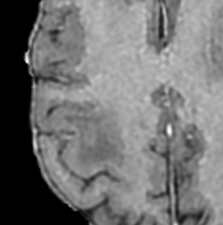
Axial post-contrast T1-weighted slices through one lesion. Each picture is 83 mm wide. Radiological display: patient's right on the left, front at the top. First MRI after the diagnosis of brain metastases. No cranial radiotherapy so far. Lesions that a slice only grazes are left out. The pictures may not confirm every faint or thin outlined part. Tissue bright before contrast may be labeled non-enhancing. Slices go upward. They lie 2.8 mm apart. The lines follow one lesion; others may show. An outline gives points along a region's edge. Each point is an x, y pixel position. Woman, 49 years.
Slice 1: the lesion has no outline here.
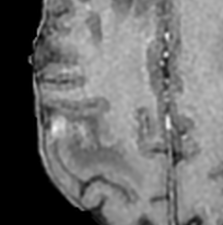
Slice 2: 14 × 10 mm, outline (59, 115) (65, 116) (73, 125) (82, 125) (86, 133) (74, 134) (64, 140) (54, 140) (49, 131) (52, 120).
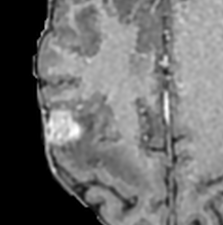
Slice 3: 15 × 14 mm, outline (63, 106) (75, 114) (84, 134) (76, 142) (55, 146) (48, 141) (46, 122) (53, 108).
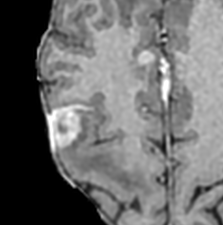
Slice 4: 18 × 14 mm, outline (71, 103) (80, 116) (80, 138) (67, 149) (58, 149) (48, 137) (48, 114).
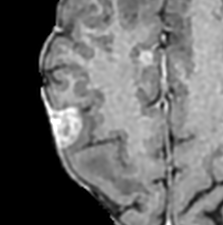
Slice 5: 16 × 13 mm, outline (68, 106) (76, 107) (84, 130) (77, 142) (64, 150) (54, 140) (52, 112).
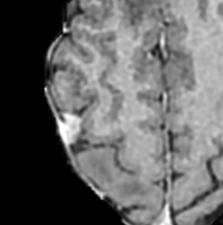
Slice 6: 11 × 9 mm, outline (64, 114) (73, 114) (81, 119) (80, 130) (74, 142) (68, 144) (61, 139) (57, 127) (58, 121) (65, 119).
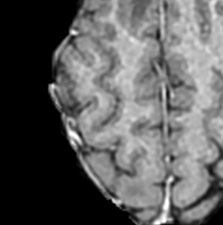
Slice 7: the lesion has no outline here.
Findings: The images show a metastasis in the right frontal lobe. Overall size: 18 × 14 mm axially, 15 mm craniocaudally; volume 1.7 mL.